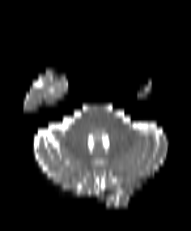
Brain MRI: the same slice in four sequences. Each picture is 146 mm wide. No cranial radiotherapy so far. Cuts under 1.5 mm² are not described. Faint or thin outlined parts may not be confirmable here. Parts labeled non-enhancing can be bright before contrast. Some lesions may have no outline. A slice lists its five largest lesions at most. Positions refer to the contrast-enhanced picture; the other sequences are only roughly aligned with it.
T2-weighted image.
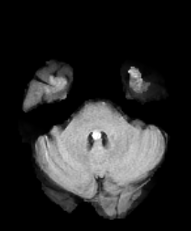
FLAIR image.
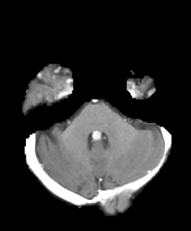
Post-contrast T1-weighted image.
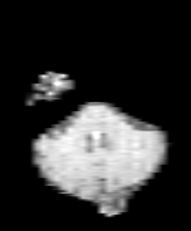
Pre-contrast T1-weighted image.
Findings: A metastasis, 9 × 8 mm, lies near the midline.
Impression: Enhancing metastasis near the midline.